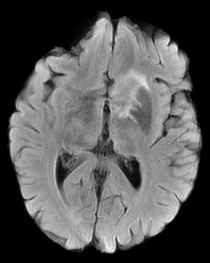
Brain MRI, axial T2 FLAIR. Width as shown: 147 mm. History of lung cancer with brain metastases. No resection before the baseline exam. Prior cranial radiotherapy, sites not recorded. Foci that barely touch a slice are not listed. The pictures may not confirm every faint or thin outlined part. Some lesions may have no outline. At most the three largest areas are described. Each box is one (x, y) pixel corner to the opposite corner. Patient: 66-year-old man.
Findings: Edema of 35 × 26 mm surrounds a 7 × 6 mm lesion in the left deep gray matter. Extent of the bright signal: box (110, 69) to (149, 119).
Impression: Perilesional edema.